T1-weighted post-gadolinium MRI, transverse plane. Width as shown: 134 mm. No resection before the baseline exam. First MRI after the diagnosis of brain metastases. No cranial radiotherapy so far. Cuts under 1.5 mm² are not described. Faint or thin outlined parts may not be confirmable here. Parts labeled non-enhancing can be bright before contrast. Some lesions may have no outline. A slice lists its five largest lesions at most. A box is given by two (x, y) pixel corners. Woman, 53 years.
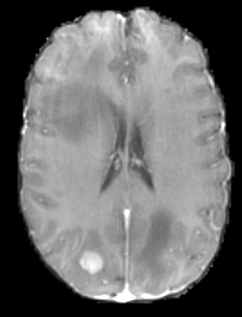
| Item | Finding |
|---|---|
| Lesion 1 | enhancing lesion in the right parieto-occipital region, 16 × 14 mm; box (79, 250)-(105, 276) |